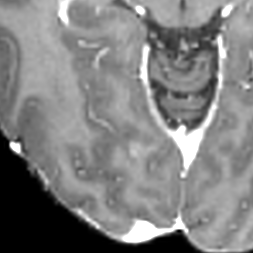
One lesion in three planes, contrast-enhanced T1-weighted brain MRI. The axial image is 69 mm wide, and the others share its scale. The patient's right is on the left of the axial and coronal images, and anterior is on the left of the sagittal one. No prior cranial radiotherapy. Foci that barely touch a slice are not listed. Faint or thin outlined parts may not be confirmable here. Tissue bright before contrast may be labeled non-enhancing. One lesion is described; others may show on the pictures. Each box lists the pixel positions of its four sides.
Axial: 5 mm, faint, box left=129, top=142, right=140, bottom=158.
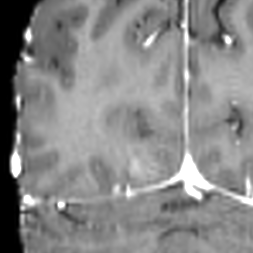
Coronal: 5 × 4 mm, faint, box left=127, top=160, right=140, bottom=178.
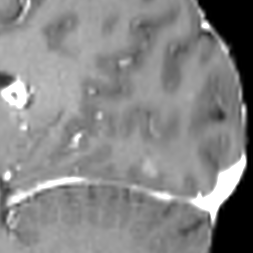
Sagittal: 6 × 4 mm, faint, box left=140, top=160, right=158, bottom=178.
- There is an enhancing lesion near the tentorium on the right.
- It measures 5 mm in the axial plane and 5 mm in total height, with a volume of 0.04 mL.